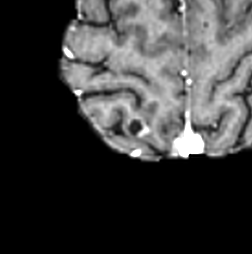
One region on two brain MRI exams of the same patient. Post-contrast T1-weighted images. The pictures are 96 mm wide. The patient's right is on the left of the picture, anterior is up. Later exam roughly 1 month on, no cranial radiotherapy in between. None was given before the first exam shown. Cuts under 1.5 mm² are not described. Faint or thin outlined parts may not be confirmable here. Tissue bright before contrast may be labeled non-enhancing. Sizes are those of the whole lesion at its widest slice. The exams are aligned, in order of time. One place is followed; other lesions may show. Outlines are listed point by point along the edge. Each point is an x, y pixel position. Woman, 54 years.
First exam: 11 × 8 mm, 0.33 mL, outline 131,113 142,117 143,121 148,124 151,131 147,136 137,137 126,132.
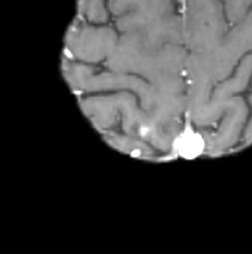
Second exam: 10 × 5 mm, 0.14 mL, outline 130,121 147,124 151,128 146,139 141,139 130,129.
A metastasis in the right parietal lobe is followed. On the second exam, it measures 10 mm, previously 11 mm (volume 0.33 to 0.14 mL).